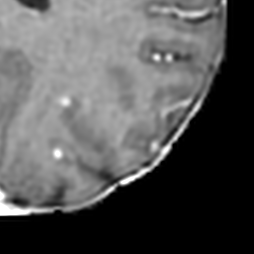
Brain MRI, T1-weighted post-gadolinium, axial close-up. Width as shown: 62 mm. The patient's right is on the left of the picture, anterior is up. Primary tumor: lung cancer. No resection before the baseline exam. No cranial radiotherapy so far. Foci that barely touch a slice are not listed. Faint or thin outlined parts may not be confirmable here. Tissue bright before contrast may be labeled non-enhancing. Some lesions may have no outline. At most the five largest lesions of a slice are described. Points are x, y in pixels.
{"lesion 1": "enhancing lesion in the left parieto-occipital region, 4 mm; (58, 153)", "lesion 2": "enhancing nodule in the left parietal lobe, 4 mm; (64, 101)"}